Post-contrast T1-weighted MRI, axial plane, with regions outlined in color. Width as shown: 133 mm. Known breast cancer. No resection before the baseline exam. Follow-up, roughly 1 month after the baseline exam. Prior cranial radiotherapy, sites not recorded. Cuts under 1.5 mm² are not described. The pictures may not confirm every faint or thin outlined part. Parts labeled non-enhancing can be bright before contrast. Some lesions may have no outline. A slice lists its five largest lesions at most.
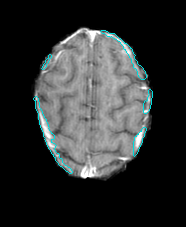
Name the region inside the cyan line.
Over the right cerebral hemisphere there is a plaque-like enhancing deposit, 86 mm from end to end in two parts. A sheet-like enhancing lesion over the left cerebral hemisphere measures 92 mm from end to end in three parts.